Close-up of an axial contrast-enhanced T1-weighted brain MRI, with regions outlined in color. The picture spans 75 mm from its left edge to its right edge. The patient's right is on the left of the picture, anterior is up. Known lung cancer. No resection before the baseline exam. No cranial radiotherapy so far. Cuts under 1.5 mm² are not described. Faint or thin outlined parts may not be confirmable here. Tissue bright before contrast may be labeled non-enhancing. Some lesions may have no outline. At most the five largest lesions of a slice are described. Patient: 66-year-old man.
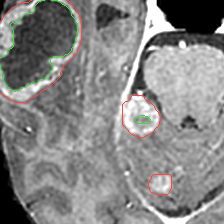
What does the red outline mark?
A ring-enhancing lesion, 38 × 27 mm in the part shown, lies in the right temporal lobe. It is ring-enhancing. Near the tentorium on the right there is a centrally non-enhancing metastasis, 14 × 13 mm. It is partly non-enhancing. There is an enhancing metastasis in the right posterior fossa, measuring 8 × 8 mm.
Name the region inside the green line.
The non-enhancing core, 33 × 22 mm.